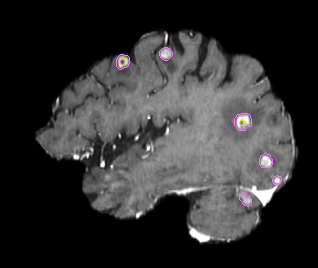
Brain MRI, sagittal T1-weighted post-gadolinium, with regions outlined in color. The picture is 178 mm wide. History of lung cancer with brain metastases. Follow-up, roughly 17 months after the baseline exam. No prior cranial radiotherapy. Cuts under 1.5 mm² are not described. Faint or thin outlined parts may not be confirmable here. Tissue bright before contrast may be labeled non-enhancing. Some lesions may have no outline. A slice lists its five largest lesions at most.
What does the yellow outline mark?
The non-enhancing core, 4 mm.
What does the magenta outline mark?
An enhancing nodule, 9 × 7 mm, lies in the right frontal lobe. A non-enhancing core lies within it. An enhancing nodule in the right frontoparietal region measures 7 × 7 mm. A metastatic lesion, 10 × 10 mm, lies in the right temporoparietal region. A small part of it does not enhance. An enhancing nodule in the right cerebellar hemisphere measures 8 × 5 mm. There is a metastasis in the right occipital lobe, measuring 8 × 7 mm.